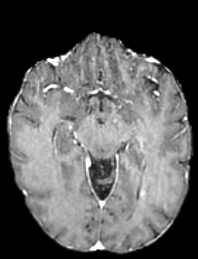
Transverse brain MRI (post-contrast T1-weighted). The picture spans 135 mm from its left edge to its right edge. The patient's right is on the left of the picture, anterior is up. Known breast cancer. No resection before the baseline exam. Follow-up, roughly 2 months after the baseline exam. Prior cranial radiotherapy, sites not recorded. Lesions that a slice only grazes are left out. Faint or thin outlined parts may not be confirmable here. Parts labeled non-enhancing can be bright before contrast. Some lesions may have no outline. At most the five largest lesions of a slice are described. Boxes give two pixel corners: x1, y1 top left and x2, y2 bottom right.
In the right occipital lobe there is a poorly enhancing lesion, 4 mm. Location in the picture: box x1=42 y1=217 x2=47 y2=221. In the left cerebral hemisphere there is an enhancing metastasis, 5 mm. Position: box x1=141 y1=190 x2=145 y2=196.